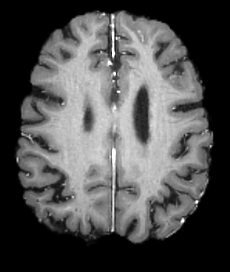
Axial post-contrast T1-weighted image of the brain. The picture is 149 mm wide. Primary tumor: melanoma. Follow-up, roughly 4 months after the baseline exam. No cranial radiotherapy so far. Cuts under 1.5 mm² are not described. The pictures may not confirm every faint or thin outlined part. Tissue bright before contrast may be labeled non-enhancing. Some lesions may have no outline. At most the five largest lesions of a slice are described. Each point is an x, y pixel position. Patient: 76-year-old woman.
A metastatic lesion in the paramedian frontal region measures 5 mm. Position: (107, 64).